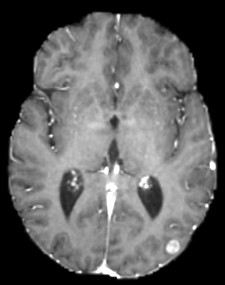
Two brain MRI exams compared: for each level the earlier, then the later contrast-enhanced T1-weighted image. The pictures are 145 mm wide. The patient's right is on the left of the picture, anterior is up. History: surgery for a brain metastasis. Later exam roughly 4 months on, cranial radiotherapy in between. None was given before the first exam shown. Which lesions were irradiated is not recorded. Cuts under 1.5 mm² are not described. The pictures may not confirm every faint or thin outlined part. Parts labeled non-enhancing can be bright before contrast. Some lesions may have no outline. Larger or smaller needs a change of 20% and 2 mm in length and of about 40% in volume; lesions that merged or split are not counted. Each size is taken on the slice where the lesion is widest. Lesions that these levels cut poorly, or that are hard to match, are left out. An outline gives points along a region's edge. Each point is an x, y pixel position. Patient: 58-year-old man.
Level 1, earlier: lesion in the left parieto-occipital region, 12 mm, outline 171,239 179,240 180,248 178,253 169,254 165,251 166,242.
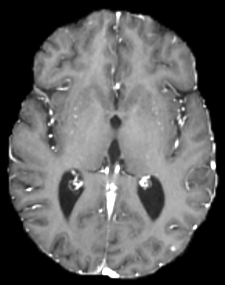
Level 1, later: the lesion in the left parieto-occipital region is smaller: 5 mm, previously 12 mm, outline 172,243 177,247 177,251 170,250.
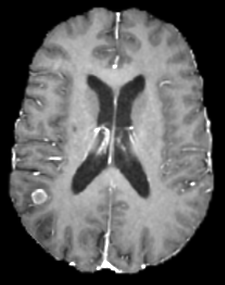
Level 2, earlier: lesion in the right temporoparietal region, 12 mm, outline 35,189 44,189 48,194 48,199 44,203 35,204 31,200 30,194.
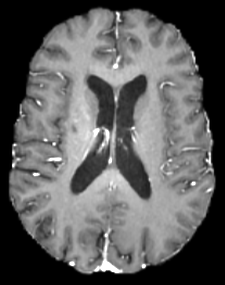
Level 2, later: the lesion in the right temporoparietal region is no longer outlined (previously 12 mm).
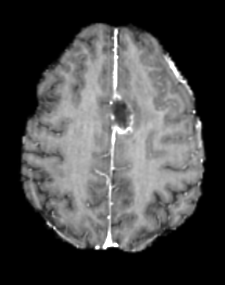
Level 3, earlier: enhancing tissue at the cavity margin in the left cerebral hemisphere, 30 mm, outline 114,91 121,92 121,94 126,100 131,103 134,112 136,113 136,116 134,117 134,130 132,134 129,135 118,134 111,127 112,123 110,118 112,110 112,113 114,114 114,119 117,121 120,127 123,128 128,126 129,114 131,113 124,101 120,99 115,99 115,96 113,94.
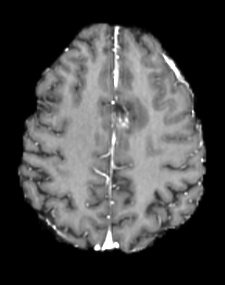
Level 3, later: the enhancement along the surgical cavity in the left cerebral hemisphere decreased from 30 to 15 mm (volume 2.2 to 0.32 mL), outline 123,106 128,112 128,119 130,122 128,124 130,127 117,128 116,123 119,123 117,118 125,115.
{"changes": "two smaller, one no longer outlined"}